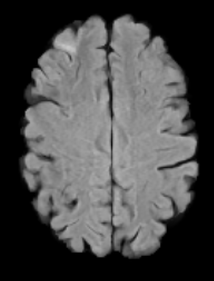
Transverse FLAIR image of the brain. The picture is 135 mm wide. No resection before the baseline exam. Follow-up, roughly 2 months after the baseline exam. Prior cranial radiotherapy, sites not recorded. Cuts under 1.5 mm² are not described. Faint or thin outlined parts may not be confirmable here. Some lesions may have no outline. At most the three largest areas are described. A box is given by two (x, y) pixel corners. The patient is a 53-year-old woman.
Findings: Bright signal of 11 × 10 mm, edema or treatment change, borders a 10 × 6 mm lesion in the right frontal lobe. Extent of the bright signal: box (63, 37)-(78, 53).
Impression: Perilesional edema or treatment change.